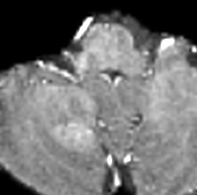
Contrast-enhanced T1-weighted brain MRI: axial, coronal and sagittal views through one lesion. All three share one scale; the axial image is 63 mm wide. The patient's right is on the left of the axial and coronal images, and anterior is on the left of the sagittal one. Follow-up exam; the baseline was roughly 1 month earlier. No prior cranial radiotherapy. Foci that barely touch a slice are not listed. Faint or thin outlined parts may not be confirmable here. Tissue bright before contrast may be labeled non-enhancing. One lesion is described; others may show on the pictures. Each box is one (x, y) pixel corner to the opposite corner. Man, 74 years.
Axial: 14 × 10 mm, box (54, 124) to (94, 152).
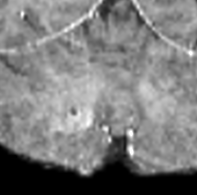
Coronal: 16 × 14 mm, box (50, 93) to (95, 133).
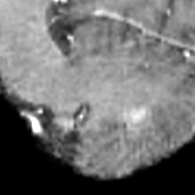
Sagittal: 13 × 10 mm, box (121, 93) to (153, 133).
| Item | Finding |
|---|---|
| Lesion | enhancing metastasis in the right cerebellar hemisphere |
| Size | 14 × 10 mm axial, 13 mm high, 0.65 mL |
| Part labeled non-enhancing | 28% |